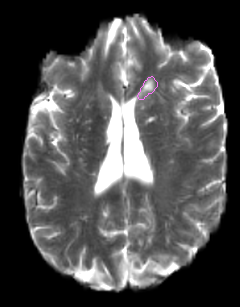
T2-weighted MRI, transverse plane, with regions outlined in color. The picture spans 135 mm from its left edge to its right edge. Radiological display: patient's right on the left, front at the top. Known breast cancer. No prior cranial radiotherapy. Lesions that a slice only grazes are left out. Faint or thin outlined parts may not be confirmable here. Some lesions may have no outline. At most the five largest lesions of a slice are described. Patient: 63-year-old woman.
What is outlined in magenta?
Edema, covering 0.7 cm² of this slice.